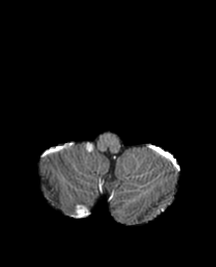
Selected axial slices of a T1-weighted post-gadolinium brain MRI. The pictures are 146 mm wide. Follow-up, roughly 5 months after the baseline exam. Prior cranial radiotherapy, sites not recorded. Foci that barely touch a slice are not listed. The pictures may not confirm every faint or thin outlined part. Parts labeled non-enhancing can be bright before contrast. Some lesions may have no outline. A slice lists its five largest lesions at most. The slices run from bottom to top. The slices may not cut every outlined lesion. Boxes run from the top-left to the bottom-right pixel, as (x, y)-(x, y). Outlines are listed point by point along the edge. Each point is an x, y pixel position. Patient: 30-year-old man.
Slice 1: Enhancing lesion in the right cerebellar hemisphere, 11 × 8 mm, (82, 211); enhancing metastasis in the right cerebellar hemisphere, 7 × 6 mm, (89, 147).
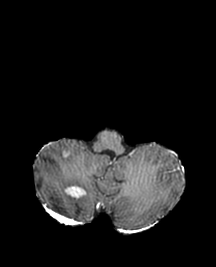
Slice 2: Enhancing nodule in the right cerebellar hemisphere, 6 × 6 mm, (65, 154); enhancing metastasis in the right cerebellar hemisphere, 16 × 8 mm, (74, 191).
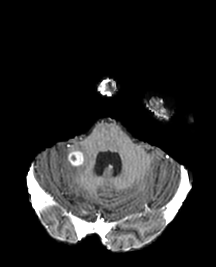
Slice 3: Metastatic lesion in the right cerebellar hemisphere, 12 × 11 mm, (76, 158); enhancing metastasis near the tentorium on the right, 3 mm, (85, 212).
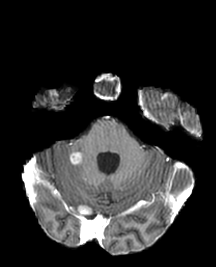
Slice 4: Enhancing metastasis in the right cerebellar hemisphere, 10 × 9 mm, (75, 158); enhancing lesion near the tentorium on the right, 10 × 8 mm, (83, 209).
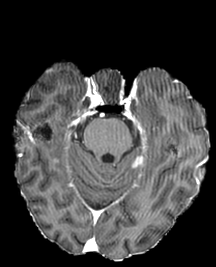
Slice 5: Poorly enhancing lesion in the right temporal lobe, 4 mm, (55, 160); enhancing nodule near the tentorium on the left, 11 × 6 mm, (138, 161).
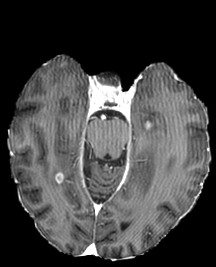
Slice 6: Enhancing lesion in the right temporo-occipital region, 9 × 7 mm, (59, 177); poorly enhancing lesion in the right temporal lobe, 5 × 4 mm, (63, 63); enhancing lesion in the left cerebral hemisphere, 7 × 5 mm, (148, 125).
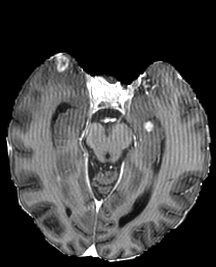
Slice 7: Enhancing lesion in the right temporal lobe, 12 × 10 mm, (62, 62); enhancing lesion in the right temporo-occipital region, 4 mm, (58, 177); enhancing lesion in the left cerebral hemisphere, 8 × 7 mm, (148, 126).
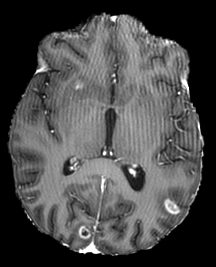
Slice 8: Enhancing metastasis in the right deep gray matter, 8 × 7 mm, (79, 84); enhancing metastasis in the right parieto-occipital region, 11 × 9 mm, (84, 233); metastasis in the left parietal lobe, 14 × 9 mm, (170, 206).
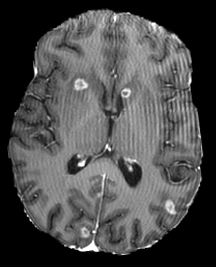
Slice 9: Metastasis in the right deep gray matter, 11 × 9 mm, (79, 84); enhancing lesion in the right parieto-occipital region, 8 × 7 mm, (85, 232); enhancing metastasis in the paramedian parietal region, 3 mm, (98, 194); enhancing lesion in the left deep gray matter, 8 × 7 mm, (126, 92); metastatic lesion in the left parietal lobe, 11 × 7 mm, (169, 206).
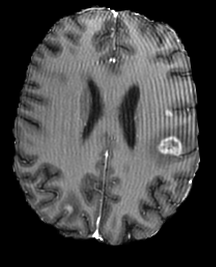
Slice 10: Enhancing metastasis in the right parietal lobe, 8 × 6 mm, (68, 209); enhancing lesion in the left frontoparietal region, 17 × 14 mm, (171, 145); metastasis in the left frontal lobe, 6 × 4 mm, (168, 113).
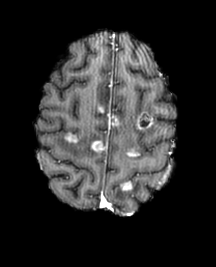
Slice 11: Metastatic lesion in the right frontal lobe, 10 × 7 mm, (69, 137); enhancing lesion in the right frontal lobe, 10 × 9 mm, (98, 145); enhancing metastasis in the left frontoparietal region, 10 × 8 mm, (127, 186); enhancing lesion in the left frontal lobe, 10 × 8 mm, (132, 153); metastasis in the left frontal lobe, 14 × 12 mm, (144, 121) (seven outlined lesions in all).
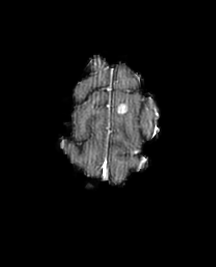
Slice 12: Enhancing nodule in the left frontal lobe, 9 × 7 mm, (122, 108); enhancing metastasis in the left frontal lobe, 2 mm, (135, 151).
- Outlined metastases on these slices: 27.
- The largest by volume lies in the left frontoparietal region and measures 17 × 14 mm.